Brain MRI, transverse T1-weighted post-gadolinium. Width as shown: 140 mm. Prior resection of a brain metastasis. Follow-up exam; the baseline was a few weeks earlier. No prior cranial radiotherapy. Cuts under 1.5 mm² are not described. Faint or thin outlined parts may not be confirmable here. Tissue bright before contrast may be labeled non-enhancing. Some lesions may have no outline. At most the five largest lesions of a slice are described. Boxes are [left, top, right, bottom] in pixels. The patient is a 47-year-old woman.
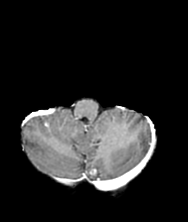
Findings: Two lesions are outlined on this slice. An enhancing metastasis, 5 × 4 mm, lies in the right cerebellar hemisphere. Location in the picture: box [44, 122, 49, 128]. In the cerebellum near the midline there is a metastasis, 7 × 6 mm. Position: box [89, 168, 97, 176].
Impression: Multiple brain metastases.